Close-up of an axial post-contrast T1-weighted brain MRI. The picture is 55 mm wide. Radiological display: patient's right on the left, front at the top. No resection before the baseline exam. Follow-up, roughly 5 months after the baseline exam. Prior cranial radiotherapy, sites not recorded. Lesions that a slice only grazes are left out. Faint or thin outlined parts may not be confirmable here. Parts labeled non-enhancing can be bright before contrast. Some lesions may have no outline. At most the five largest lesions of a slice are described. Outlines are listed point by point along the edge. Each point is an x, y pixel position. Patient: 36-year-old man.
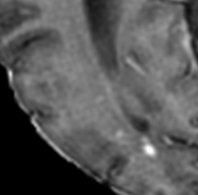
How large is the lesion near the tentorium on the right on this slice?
About 6 × 4 mm.
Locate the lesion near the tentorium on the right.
Outline 146,141 159,151 152,164 139,154.